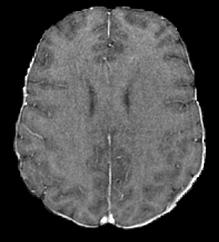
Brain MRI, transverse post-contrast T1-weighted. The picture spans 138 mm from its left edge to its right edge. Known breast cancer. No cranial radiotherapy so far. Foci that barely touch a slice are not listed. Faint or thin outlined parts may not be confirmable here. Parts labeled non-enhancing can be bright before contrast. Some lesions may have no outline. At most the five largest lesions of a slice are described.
Three lesions are outlined on this slice. A plaque-like enhancing deposit, 77 mm from end to end in two parts, lies over the right frontotemporal region. A plaque-like enhancing deposit, 34 mm long and up to 3 mm thick, lies over the right parieto-occipital region. A thin, surface-based enhancing metastasis over the left cerebral hemisphere measures 124 mm from end to end in two parts.